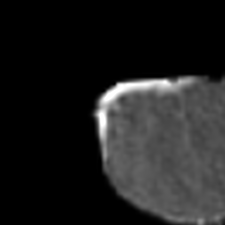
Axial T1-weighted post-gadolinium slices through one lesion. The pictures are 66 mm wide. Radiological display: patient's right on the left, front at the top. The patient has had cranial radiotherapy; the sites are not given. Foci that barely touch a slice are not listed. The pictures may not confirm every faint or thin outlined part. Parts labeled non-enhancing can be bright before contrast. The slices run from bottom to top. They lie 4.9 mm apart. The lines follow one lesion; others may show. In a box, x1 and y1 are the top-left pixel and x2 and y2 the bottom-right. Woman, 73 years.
Slice 1: the lesion has no outline here.
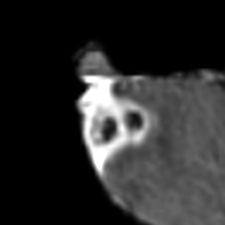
Slice 2: 22 × 18 mm, with a non-enhancing core, box x1=90 y1=97 x2=157 y2=162.
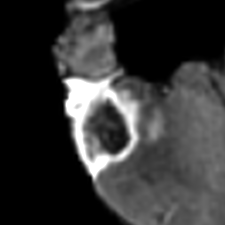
Slice 3: 26 × 23 mm, with a non-enhancing core, box x1=76 y1=85 x2=162 y2=171.
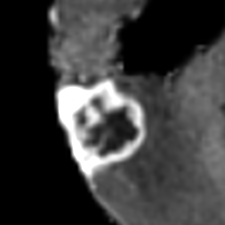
Slice 4: 28 × 24 mm, with a non-enhancing core, box x1=68 y1=80 x2=147 y2=174.
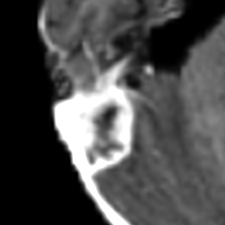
Slice 5: 27 × 20 mm, with a non-enhancing core, box x1=71 y1=85 x2=136 y2=174.
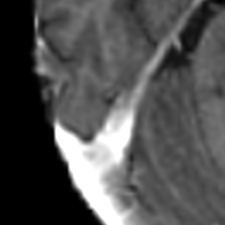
Slice 6: 18 × 10 mm, box x1=92 y1=114 x2=133 y2=169.
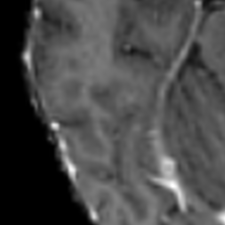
Slice 7: the lesion has no outline here.
There is a ring-enhancing lesion near the tentorium on the right. Overall size: 28 × 24 mm axially, 25 mm craniocaudally; volume 7.8 mL. The non-enhancing core makes up 31% of its volume.